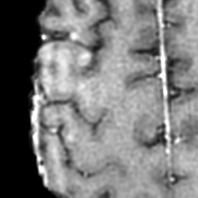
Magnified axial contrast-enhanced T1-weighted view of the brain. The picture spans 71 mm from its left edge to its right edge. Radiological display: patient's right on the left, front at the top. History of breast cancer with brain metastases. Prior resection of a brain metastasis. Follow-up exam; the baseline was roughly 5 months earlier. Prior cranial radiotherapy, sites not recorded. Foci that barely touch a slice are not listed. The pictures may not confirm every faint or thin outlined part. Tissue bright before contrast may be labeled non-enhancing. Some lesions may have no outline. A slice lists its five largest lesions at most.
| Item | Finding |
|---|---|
| Lesion 1 | enhancing lesion in the right frontoparietal region, 4 mm |
| Lesion 2 | metastasis in the right frontal lobe, 4 mm |
| Lesion 3 | enhancing nodule in the right frontal lobe, 6 × 5 mm |